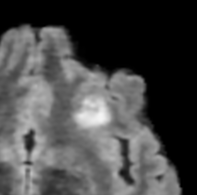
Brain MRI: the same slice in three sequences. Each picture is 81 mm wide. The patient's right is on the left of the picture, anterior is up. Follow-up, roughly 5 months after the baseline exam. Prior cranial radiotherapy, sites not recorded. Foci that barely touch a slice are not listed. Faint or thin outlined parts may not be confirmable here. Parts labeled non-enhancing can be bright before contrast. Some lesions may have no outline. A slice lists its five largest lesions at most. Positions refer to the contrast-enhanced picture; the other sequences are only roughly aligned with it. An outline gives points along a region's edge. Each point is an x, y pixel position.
FLAIR image.
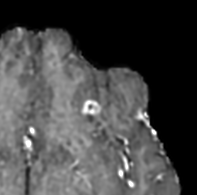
Post-contrast T1-weighted image.
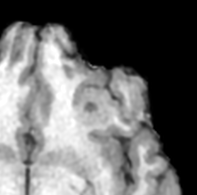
Pre-contrast T1-weighted image.
An enhancing lesion in the left frontal lobe measures 10 × 8 mm. Bright T2/FLAIR signal (edema or treatment change) of 17 × 15 mm surrounds it. In the picture: outline 88,98 100,102 102,106 102,112 97,117 90,114 86,116 80,114 80,108.